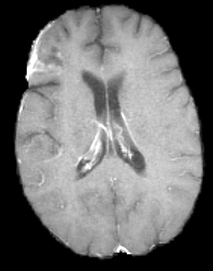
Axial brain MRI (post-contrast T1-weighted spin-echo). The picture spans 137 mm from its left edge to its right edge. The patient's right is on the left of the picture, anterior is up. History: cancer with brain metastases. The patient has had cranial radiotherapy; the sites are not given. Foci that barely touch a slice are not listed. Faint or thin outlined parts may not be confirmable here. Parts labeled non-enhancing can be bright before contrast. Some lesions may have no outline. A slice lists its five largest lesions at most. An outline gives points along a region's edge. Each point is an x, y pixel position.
There is a surgical cavity in the right frontal lobe, 18 × 15 mm on this slice. Position: outline (48, 48) (55, 48) (65, 61) (65, 66) (62, 69) (55, 69) (51, 66) (46, 70) (42, 65) (39, 65) (39, 54). There is enhancing tissue at the cavity margin in the right frontal lobe, measuring 15 mm long and up to 5 mm thick. It is faint on this slice. In the picture: outline (35, 61) (37, 62) (39, 62) (39, 64) (40, 65) (43, 65) (43, 66) (47, 70) (49, 68) (50, 66) (53, 66) (55, 70) (52, 71) (50, 73) (47, 73) (45, 77) (43, 77) (43, 74) (42, 73) (38, 73) (37, 71) (33, 73) (32, 70) (35, 67).